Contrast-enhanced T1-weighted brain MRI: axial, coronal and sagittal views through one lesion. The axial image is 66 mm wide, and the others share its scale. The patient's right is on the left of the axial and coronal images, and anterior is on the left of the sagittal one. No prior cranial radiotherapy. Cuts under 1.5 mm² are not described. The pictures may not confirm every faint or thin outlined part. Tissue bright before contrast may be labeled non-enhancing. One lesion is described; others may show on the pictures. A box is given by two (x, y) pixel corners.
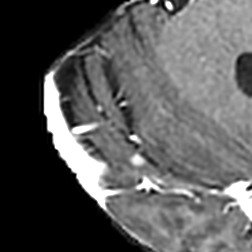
Axial: 5 mm, box (128, 152)-(146, 165).
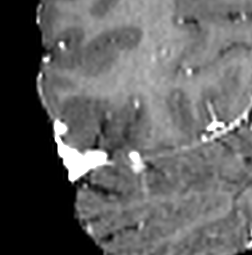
Coronal: 4 mm, box (129, 162)-(145, 173).
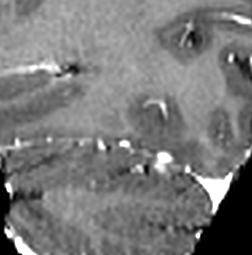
Sagittal: 4 mm, box (153, 162)-(168, 173).
{"lesion": "enhancing metastasis in the right posterior fossa", "size": "5 mm axial, 3 mm high, 0.03 mL"}